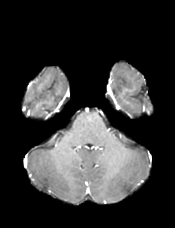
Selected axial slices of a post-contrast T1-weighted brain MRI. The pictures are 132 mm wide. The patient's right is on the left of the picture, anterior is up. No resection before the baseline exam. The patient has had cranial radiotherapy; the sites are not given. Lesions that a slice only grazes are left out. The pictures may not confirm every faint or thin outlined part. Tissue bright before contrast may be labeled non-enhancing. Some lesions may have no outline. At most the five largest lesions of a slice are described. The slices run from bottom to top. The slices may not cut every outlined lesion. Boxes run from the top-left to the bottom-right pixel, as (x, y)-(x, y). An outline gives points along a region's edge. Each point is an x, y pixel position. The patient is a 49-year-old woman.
Slice 1: Faint lesion in the brainstem, 6 × 4 mm, outline (87, 115) (92, 118) (92, 121) (90, 122) (87, 121) (86, 117).
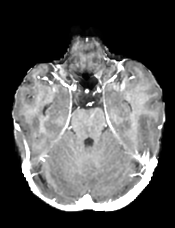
Slice 2: No lesion marked on this slice.
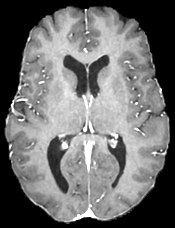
Slice 3: Metastasis in the right frontal lobe, 3 mm, box (34, 73)-(37, 76).
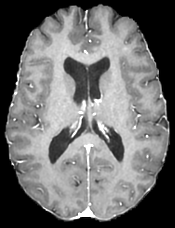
Slice 4: Poorly enhancing lesion in the left frontal lobe, 4 mm, box (123, 46)-(127, 51).
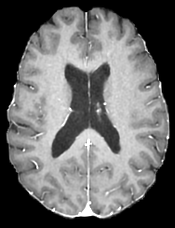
Slice 5: Lesion in the right frontal lobe, 2 mm, box (48, 64)-(51, 66).
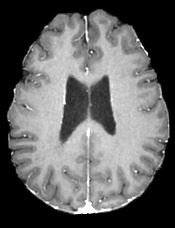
Slice 6: Lesion in the right frontal lobe, 3 mm, box (54, 56)-(57, 60).
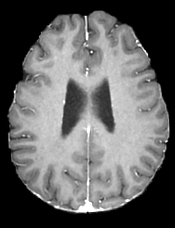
Slice 7: No metastasis recorded here.
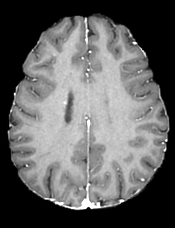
Slice 8: Faint lesion in the right frontal lobe, 3 mm, box (53, 53)-(56, 56); faint lesion in the right cerebral hemisphere, 4 mm, box (62, 100)-(67, 104).
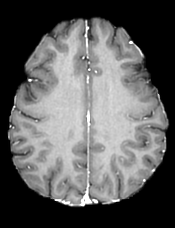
Slice 9: Faint lesion in the left frontal lobe, 2 mm, box (115, 60)-(118, 62).
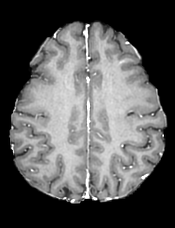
Slice 10: Poorly enhancing lesion in the right frontoparietal region, 2 mm, box (60, 117)-(62, 120).
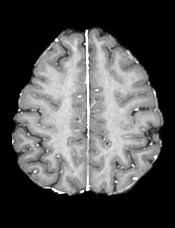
Slice 11: Faint lesion in the left frontoparietal region, 5 mm, box (119, 109)-(125, 113); faint lesion in the left frontal lobe, 3 mm, box (130, 73)-(134, 75).
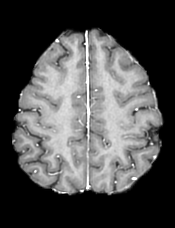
Slice 12: Poorly enhancing lesion in the left frontoparietal region, 3 mm, box (113, 138)-(116, 141).
{"metastases on these slices": 12, "largest by volume": "4 mm in the right cerebral hemisphere"}